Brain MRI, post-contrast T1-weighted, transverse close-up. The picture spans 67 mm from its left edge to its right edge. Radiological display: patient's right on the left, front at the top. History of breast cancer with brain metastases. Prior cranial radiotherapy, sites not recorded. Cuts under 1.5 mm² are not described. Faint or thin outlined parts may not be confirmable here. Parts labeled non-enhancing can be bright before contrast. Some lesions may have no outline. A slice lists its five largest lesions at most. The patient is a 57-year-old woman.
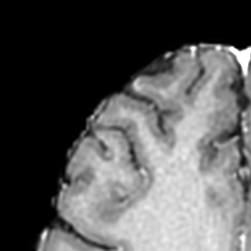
There is an enhancing metastasis in the right frontal lobe, measuring 3 mm.